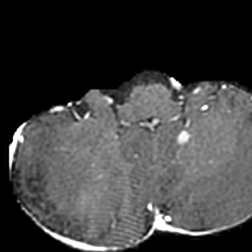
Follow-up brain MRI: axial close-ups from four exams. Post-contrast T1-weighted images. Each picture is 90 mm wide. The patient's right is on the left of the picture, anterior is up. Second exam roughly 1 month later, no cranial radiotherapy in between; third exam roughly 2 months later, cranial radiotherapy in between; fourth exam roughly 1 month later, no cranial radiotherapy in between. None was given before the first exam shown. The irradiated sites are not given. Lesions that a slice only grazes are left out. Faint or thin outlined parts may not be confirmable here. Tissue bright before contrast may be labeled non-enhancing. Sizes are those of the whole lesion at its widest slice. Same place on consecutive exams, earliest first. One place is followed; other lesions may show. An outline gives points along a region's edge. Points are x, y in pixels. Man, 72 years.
First exam: 7 × 5 mm, 0.07 mL, outline (182, 130) (186, 130) (192, 136) (185, 146) (178, 146) (177, 135).
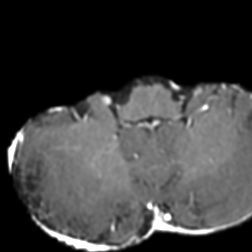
Second exam: no lesion outlined at this place.
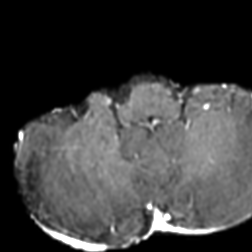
Third exam: no lesion outlined at this place.
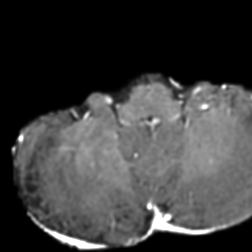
Fourth exam: no lesion outlined at this place.
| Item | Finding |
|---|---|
| Lesion | lesion in the left cerebellar hemisphere |
| Second exam | is not outlined any more (7 mm before) |
| Third exam | still has no outline |
| Fourth exam | still has no outline |